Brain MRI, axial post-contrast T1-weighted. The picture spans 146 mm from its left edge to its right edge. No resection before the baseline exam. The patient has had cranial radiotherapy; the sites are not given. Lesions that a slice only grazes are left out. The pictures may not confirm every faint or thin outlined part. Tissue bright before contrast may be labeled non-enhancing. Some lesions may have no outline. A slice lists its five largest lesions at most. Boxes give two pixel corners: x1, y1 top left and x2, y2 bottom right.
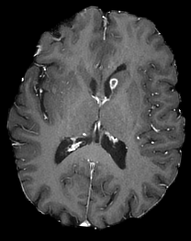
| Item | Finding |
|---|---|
| Lesion 1 | enhancing metastasis in the left deep gray matter, 11 × 8 mm, non-enhancing center; box x1=109 y1=78 x2=118 y2=91 |